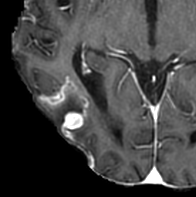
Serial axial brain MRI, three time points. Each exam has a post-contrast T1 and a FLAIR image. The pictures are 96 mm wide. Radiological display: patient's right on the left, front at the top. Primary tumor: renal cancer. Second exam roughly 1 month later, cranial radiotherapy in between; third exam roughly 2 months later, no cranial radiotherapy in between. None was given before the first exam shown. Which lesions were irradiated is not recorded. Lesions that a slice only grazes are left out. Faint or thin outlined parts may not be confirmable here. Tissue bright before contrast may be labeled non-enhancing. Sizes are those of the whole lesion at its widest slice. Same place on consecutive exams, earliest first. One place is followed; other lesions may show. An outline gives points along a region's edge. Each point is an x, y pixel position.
First exam: 34 × 21 mm, 2.3 mL, parts at outline (66, 77) (70, 77) (74, 81) (66, 83) (61, 89) (61, 94) (57, 99) (52, 100) (50, 98) (50, 95) (54, 95) (58, 91) (61, 87) (61, 84) and outline (80, 90) (88, 97) (90, 104) (84, 126) (77, 128) (73, 132) (73, 141) (64, 135) (70, 135) (64, 128) (61, 130) (61, 125) (64, 120) (64, 115) (67, 112) (82, 112) (84, 110) (84, 102).
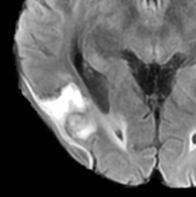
First exam, FLAIR: edema 22 × 13 mm at this level.
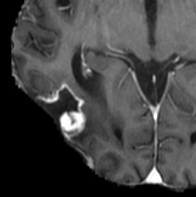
Second exam: 30 × 24 mm, 3.5 mL, outline (61, 84) (68, 84) (84, 101) (83, 112) (87, 123) (84, 125) (83, 132) (77, 137) (65, 137) (59, 126) (58, 119) (63, 113) (70, 114) (78, 111) (78, 104) (65, 89) (60, 93) (58, 101) (52, 104) (38, 100) (38, 97) (47, 98).
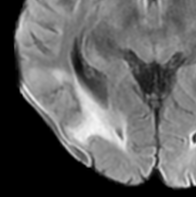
Second exam, FLAIR: edema 54 × 28 mm at this level.
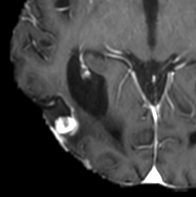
Third exam: 26 × 18 mm, 1.5 mL in two parts, parts at outline (50, 101) (55, 101) (53, 104) (50, 104) and outline (63, 98) (69, 100) (75, 108) (75, 115) (80, 122) (80, 130) (74, 135) (65, 135) (63, 137) (64, 139) (61, 139) (61, 135) (57, 132) (57, 129) (54, 126) (54, 119) (58, 116) (68, 116) (71, 113) (64, 104).
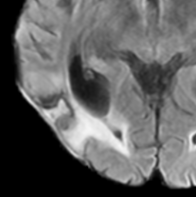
Third exam, FLAIR: edema 42 × 31 mm at this level.
Enhancing tissue at the cavity margin in the right cerebral hemisphere is followed. On the second exam, it measures 30 mm against 34 mm before (volume 2.3 to 3.5 mL). On the third exam, it has a volume of 1.5 mL, previously 3.5 mL.